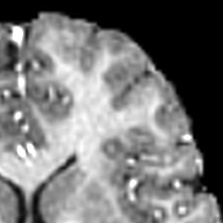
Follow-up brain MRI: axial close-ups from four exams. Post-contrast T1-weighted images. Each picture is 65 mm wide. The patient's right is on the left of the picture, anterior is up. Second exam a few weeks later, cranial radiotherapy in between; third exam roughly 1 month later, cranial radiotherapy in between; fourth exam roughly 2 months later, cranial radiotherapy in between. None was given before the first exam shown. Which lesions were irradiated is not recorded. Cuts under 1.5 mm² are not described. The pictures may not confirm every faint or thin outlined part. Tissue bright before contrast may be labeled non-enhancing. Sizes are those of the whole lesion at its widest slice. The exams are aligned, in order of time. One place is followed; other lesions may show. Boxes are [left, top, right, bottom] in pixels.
First exam: no lesion outlined at this place.
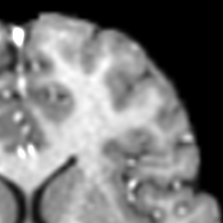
Second exam: no lesion outlined at this place.
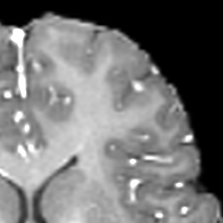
Third exam: 5 mm, 0.03 mL, box [131, 80, 145, 90].
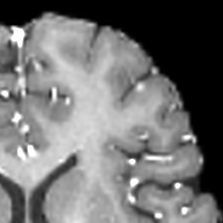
Fourth exam: 4 mm, 0.02 mL, box [133, 80, 145, 90].
Findings: A lesion in the left frontal lobe is followed. On the second exam, it has no outline yet. On the third exam, it was not there before and measures 5 mm. On the fourth exam, it measures 4 mm, previously 5 mm (volume 0.03 to 0.02 mL).
Impression: New lesion in the left frontal lobe.